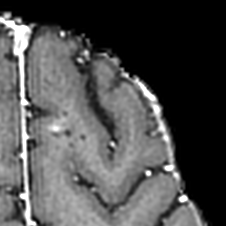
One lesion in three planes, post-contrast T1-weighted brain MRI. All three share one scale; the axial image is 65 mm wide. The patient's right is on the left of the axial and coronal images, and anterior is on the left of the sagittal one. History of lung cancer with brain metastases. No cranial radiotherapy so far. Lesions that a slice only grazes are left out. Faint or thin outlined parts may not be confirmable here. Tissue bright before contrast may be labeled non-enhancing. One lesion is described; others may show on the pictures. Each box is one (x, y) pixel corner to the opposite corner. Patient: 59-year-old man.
Axial: 6 × 4 mm, box (47, 117) to (65, 132).
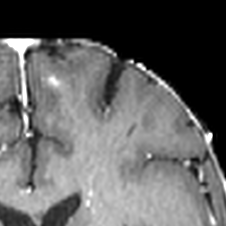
Coronal: 7 × 4 mm, box (46, 75) to (68, 92).
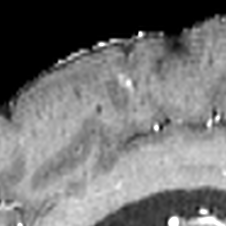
Sagittal: 6 × 4 mm, box (118, 75) to (134, 92).
There is a metastasis in the left frontal lobe. It measures 6 × 4 mm in the axial plane and 7 mm in total height, with a volume of 0.05 mL.